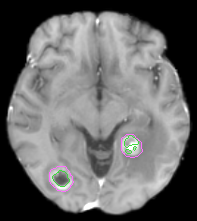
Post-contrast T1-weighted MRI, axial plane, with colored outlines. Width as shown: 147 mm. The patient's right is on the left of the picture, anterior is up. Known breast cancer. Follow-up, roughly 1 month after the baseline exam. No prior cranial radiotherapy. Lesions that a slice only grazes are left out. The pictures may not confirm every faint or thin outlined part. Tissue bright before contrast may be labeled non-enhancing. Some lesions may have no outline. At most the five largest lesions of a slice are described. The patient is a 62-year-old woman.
Magenta: tumor; green: non-enhancing core.
- Two metastases lie at this level.
- A ring-enhancing metastasis in the right temporo-occipital region measures 19 × 16 mm. It is ring-enhancing.
- Near the tentorium on the left there is an enhancing metastasis, 18 × 16 mm. It is partly non-enhancing.